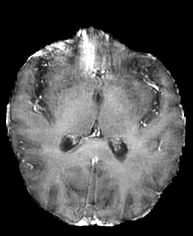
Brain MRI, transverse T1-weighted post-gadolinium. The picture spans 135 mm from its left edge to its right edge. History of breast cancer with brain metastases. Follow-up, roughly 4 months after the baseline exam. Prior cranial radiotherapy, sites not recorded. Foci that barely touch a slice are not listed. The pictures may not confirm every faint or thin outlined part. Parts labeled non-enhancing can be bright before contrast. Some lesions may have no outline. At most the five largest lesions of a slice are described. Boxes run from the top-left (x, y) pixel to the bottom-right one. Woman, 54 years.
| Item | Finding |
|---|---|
| Lesion 1 | sheet-like enhancing lesion over the right temporoparietal region, 19 mm long and up to 3 mm thick; box (6, 104) to (11, 131) |